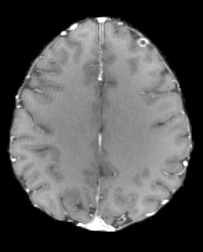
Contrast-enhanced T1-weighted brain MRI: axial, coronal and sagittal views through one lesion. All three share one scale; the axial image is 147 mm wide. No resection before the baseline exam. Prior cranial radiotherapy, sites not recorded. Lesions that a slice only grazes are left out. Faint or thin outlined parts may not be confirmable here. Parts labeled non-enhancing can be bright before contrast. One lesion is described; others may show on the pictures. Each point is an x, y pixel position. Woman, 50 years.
Axial: 8 × 8 mm, (142, 42).
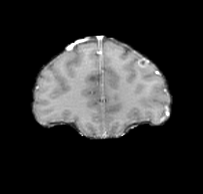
Coronal: 8 × 8 mm, (142, 63).
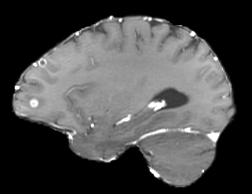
Sagittal: 8 × 8 mm, (42, 63).
There is a metastasis in the left frontal lobe. It measures 8 × 8 mm in the axial plane and 8 mm in total height, with a volume of 0.20 mL. About 9% of the lesion does not enhance.